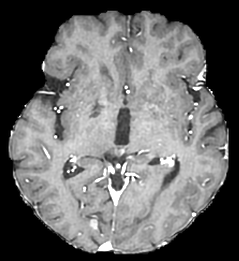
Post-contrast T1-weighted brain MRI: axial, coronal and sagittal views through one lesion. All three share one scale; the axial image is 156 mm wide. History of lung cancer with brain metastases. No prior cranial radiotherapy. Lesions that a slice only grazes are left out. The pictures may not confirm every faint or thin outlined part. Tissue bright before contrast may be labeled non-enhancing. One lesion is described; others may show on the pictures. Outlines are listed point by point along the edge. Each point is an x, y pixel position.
Axial: 9 × 7 mm, outline 90,218 99,220 98,231 88,226.
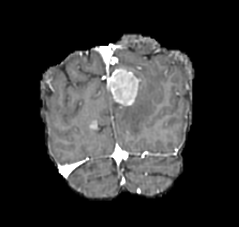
Coronal: 8 × 7 mm, outline 96,118 100,129 90,131 87,126.
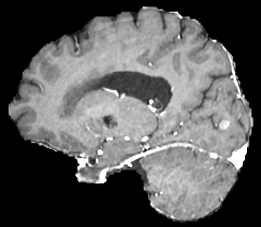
Sagittal: 9 × 7 mm, outline 222,119 226,121 229,119 230,120 230,126 227,130 220,130 219,128 219,123 222,121.
The images show an enhancing nodule in the right occipital lobe. Overall size: 9 × 7 mm axially, 7 mm craniocaudally; volume 0.16 mL.